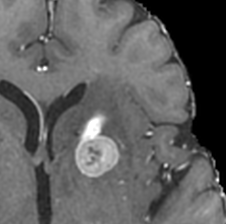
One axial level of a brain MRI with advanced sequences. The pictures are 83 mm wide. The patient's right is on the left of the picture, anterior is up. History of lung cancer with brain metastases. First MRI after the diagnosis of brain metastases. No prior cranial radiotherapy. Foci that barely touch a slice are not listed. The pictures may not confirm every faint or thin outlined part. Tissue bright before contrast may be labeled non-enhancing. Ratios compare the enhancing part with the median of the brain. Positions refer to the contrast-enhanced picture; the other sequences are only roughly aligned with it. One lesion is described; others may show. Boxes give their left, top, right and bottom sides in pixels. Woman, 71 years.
T1-weighted post-gadolinium image.
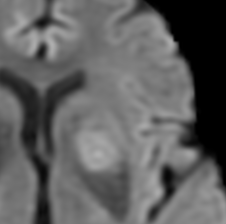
Diffusion-weighted image.
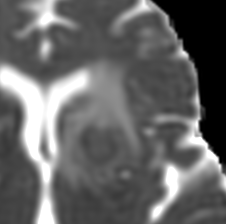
ADC map.
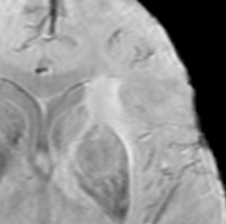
Susceptibility-weighted image.
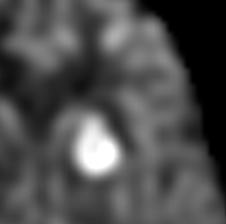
Arterial spin labeling perfusion image.
Findings: A metastasis, 26 × 17 mm, lies in the left deep gray matter. Its center does not enhance. Position: box left=74, top=109, right=120, bottom=179. The ADC of the enhancing part is about 1.1 times that of brain. There is no marked susceptibility signal loss in it. The ASL signal of the enhancing part is about 2.8 times that of brain.